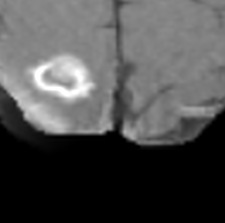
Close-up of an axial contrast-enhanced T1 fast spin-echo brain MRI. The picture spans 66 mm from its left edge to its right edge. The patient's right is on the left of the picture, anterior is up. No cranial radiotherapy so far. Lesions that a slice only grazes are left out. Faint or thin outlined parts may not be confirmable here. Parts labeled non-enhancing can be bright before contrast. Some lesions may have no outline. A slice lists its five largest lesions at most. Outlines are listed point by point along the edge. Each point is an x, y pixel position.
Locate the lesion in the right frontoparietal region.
Outline 61,37 69,37 73,42 82,45 93,61 92,80 84,88 66,93 56,90 61,85 60,81 68,80 74,87 76,81 83,77 81,74 76,73 78,66 75,58 68,52 62,52 41,65 40,66 51,74 45,81 38,80 23,63 23,58 31,52 42,52.
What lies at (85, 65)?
Enhancing tissue at the cavity margin in the right frontoparietal region measures 21 mm long and up to 5 mm thick.
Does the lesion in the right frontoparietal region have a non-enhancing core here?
No non-enhancing core is outlined in it.